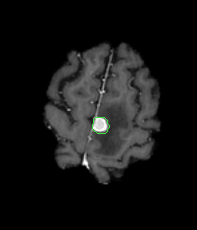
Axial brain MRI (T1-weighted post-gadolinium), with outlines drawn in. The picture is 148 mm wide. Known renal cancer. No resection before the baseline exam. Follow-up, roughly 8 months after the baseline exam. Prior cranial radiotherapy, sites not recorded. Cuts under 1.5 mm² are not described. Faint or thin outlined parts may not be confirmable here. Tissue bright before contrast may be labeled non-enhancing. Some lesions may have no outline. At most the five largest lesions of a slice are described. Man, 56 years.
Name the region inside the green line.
There is an enhancing metastasis in the left frontal lobe, measuring 14 × 12 mm.